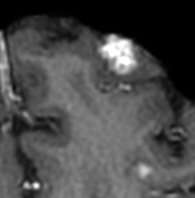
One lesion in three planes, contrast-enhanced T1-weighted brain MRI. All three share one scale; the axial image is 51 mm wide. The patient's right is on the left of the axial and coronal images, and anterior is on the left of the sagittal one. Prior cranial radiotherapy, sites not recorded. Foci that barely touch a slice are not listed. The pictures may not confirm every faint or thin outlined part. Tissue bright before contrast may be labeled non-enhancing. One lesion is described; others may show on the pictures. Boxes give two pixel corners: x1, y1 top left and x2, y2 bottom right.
Axial: 11 × 10 mm, box x1=98 y1=36 x2=138 y2=77.
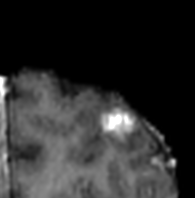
Coronal: 10 × 9 mm, box x1=100 y1=106 x2=135 y2=141.
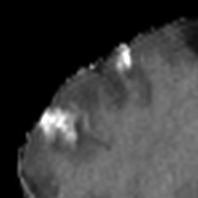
Sagittal: 13 × 11 mm, box x1=39 y1=106 x2=79 y2=148.
- There is an enhancing lesion in the left frontal lobe.
- Overall size: 11 × 10 mm axially, 12 mm craniocaudally; volume 0.47 mL.